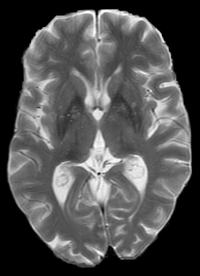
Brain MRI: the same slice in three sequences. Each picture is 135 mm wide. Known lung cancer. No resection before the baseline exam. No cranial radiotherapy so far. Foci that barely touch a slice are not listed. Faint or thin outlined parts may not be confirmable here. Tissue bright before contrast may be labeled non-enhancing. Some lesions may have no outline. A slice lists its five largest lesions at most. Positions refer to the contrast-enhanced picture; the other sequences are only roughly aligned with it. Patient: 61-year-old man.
T2-weighted image.
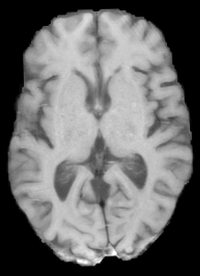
Unenhanced T1-weighted image.
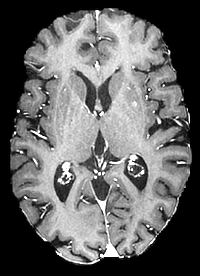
Post-contrast T1-weighted image.
An enhancing nodule in the left deep gray matter measures 5 mm.